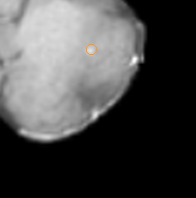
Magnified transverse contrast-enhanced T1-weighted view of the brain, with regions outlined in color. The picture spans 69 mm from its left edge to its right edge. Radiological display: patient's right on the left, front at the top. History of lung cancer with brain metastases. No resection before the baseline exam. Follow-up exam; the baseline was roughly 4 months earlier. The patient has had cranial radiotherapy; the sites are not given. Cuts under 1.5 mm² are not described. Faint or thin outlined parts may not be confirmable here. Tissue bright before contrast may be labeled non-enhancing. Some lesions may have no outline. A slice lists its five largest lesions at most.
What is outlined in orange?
A poorly enhancing lesion, 4 mm, lies in the left cerebellar hemisphere.